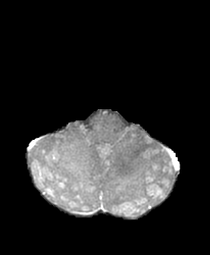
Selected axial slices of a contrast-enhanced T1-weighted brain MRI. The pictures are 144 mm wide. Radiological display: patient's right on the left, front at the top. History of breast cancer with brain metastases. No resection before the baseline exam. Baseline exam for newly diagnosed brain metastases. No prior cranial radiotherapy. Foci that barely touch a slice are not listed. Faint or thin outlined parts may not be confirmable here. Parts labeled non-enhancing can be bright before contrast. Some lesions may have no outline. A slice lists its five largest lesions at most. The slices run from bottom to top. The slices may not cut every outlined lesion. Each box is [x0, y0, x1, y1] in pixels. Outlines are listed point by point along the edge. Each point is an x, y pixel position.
Slice 1: Enhancing lesion in the right cerebellar hemisphere, 56 × 33 mm in nine parts; enhancing mass in the left cerebellar hemisphere, 58 × 54 mm in ten parts; poorly enhancing lesion in the right side of the brainstem, 4 mm, (98, 126); enhancing lesion in the left cerebellar hemisphere, 6 × 4 mm; faint lesion in the left cerebellar hemisphere, 13 × 8 mm in two parts, parts at (169, 169) and (166, 159) (six outlined lesions in all).
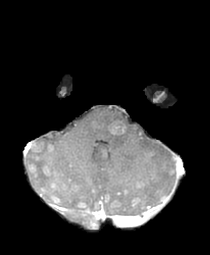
Slice 2: Poorly enhancing lesion in the right cerebellar hemisphere, 62 × 33 mm in 17 parts, largest parts at (34, 147) and (56, 184) and (82, 205); enhancing nodule near the tentorium on the right, 6 × 5 mm; lesion in the right side of the brainstem, 8 × 6 mm, (94, 124); poorly enhancing lesion in the left cerebellar hemisphere, 58 × 51 mm in 12 parts, largest parts at (115, 203) and (137, 184) and (136, 201); lesion in the left posterior fossa, 13 × 10 mm, (118, 128) (seven outlined lesions in all).
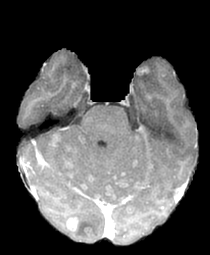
Slice 3: Faint lesion in the right cerebellar hemisphere, 35 × 20 mm in four parts, largest parts at (68, 164) and (83, 186) and (90, 178); enhancing metastasis near the tentorium on the right, 12 × 10 mm; poorly enhancing lesion in the left cerebellar hemisphere, 26 × 17 mm in five parts, largest parts at (109, 190) and (122, 183) and (137, 184); faint lesion near the tentorium on the left, 6 × 5 mm, (129, 209); enhancing lesion in the left temporal lobe, 9 × 6 mm (15 outlined lesions in all).
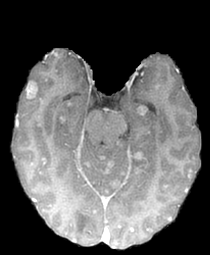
Slice 4: Enhancing lesion in the right temporal lobe, 13 × 10 mm; lesion in the left cerebellar hemisphere, 28 × 14 mm in six parts, largest parts at (110, 163) and (106, 191) and (114, 184); lesion near the tentorium on the left, 7 × 5 mm, (137, 169); metastasis in the left cerebral hemisphere, 6 × 6 mm; enhancing lesion in the left cerebral hemisphere, 7 × 6 mm (25 outlined lesions in all).
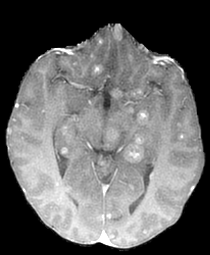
Slice 5: Lesion on the left, 12 × 8 mm in two parts, parts at (102, 131) and (112, 135); enhancing metastasis in the left cerebral hemisphere, 8 × 7 mm; metastasis in the paramedian frontal region, 11 × 7 mm; enhancing lesion in the left cerebral hemisphere, 18 × 11 mm in two parts; enhancing metastasis in the left cerebral hemisphere, 9 × 9 mm (26 outlined lesions in all).
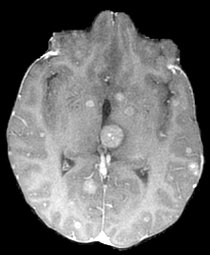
Slice 6: Enhancing metastasis in the right parieto-occipital region, 10 × 8 mm; metastasis in the right cerebral hemisphere, 7 × 6 mm, (90, 103); metastasis on the left, 17 × 16 mm; poorly enhancing lesion in the left cerebral hemisphere, 9 × 6 mm, (129, 111); enhancing metastasis in the left temporal lobe, 9 × 7 mm (24 outlined lesions in all).
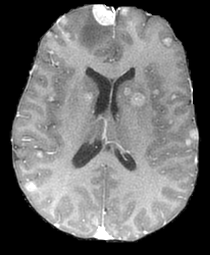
Slice 7: Enhancing nodule in the right temporoparietal region, 9 × 7 mm; enhancing metastasis in the right frontal lobe, 19 × 14 mm; metastasis in the left frontal lobe, 7 × 6 mm; faint lesion in the left deep gray matter, 16 × 10 mm in two parts, parts at (127, 91) and (138, 99); metastasis in the left frontoparietal region, 13 × 8 mm in two parts (25 outlined lesions in all).
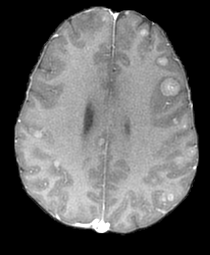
Slice 8: Lesion in the right parietal lobe, 6 × 6 mm, (37, 133); lesion in the left frontal lobe, 7 × 6 mm, (163, 61); enhancing lesion in the left frontal lobe, 14 × 12 mm; enhancing lesion in the left parietal lobe, 11 × 10 mm; faint lesion in the left parietal lobe, 6 × 5 mm, (191, 151) (15 outlined lesions in all).
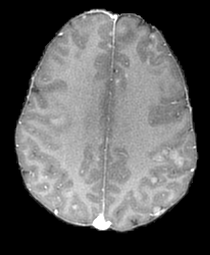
Slice 9: Poorly enhancing lesion in the right parietal lobe, 9 × 6 mm, (42, 179); lesion in the right frontal lobe, 9 × 6 mm, (56, 121); enhancing metastasis in the left frontoparietal region, 21 × 11 mm in three parts; metastatic lesion in the left parietal lobe, 6 × 5 mm; lesion in the left parietal lobe, 6 × 4 mm, (171, 196) (23 outlined lesions in all).
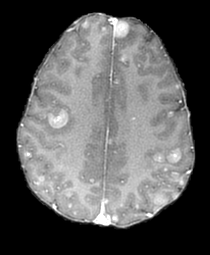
Slice 10: Enhancing lesion in the right frontal lobe, 16 × 15 mm; faint lesion in the right parietal lobe, 6 × 6 mm, (68, 193); enhancing lesion in the left frontal lobe, 13 × 10 mm; enhancing metastasis in the left frontoparietal region, 20 × 10 mm in two parts; metastatic lesion in the left parietal lobe, 14 × 9 mm in two parts (31 outlined lesions in all).
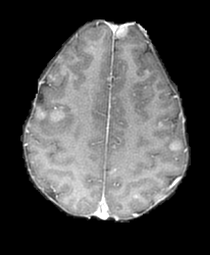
Slice 11: Enhancing lesion in the right frontal lobe, 20 × 12 mm in two parts; enhancing nodule in the right frontal lobe, 6 × 3 mm; faint lesion in the paramedian frontoparietal region, 5 × 3 mm, (113, 170); enhancing lesion in the left frontal lobe, 12 × 8 mm; enhancing nodule in the left frontoparietal region, 9 × 7 mm (19 outlined lesions in all).
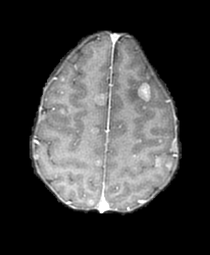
Slice 12: Metastasis in the right parietal lobe, 6 × 6 mm; poorly enhancing lesion in the right frontal lobe, 9 × 8 mm, (100, 99); enhancing lesion in the left frontal lobe, 14 × 10 mm; enhancing metastasis in the left frontoparietal region, 6 × 5 mm; enhancing metastasis in the left frontoparietal region, 8 × 5 mm (20 outlined lesions in all).
Outlined metastases on these slices: 202. The largest by volume lies in the left cerebellar hemisphere and measures 58 × 54 mm.